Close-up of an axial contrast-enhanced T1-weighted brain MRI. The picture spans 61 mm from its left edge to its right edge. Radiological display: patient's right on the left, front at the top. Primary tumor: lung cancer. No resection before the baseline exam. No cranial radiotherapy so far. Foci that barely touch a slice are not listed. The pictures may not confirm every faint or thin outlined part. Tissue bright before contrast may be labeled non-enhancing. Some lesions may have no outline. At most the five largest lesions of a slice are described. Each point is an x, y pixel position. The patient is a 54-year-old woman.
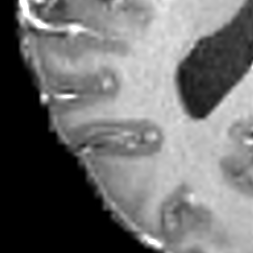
Findings: An enhancing lesion, 3 mm, lies in the right parieto-occipital region. In the picture: (188, 197).
Impression: Enhancing lesion in the right parieto-occipital region.